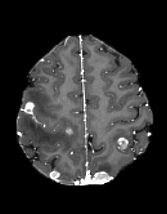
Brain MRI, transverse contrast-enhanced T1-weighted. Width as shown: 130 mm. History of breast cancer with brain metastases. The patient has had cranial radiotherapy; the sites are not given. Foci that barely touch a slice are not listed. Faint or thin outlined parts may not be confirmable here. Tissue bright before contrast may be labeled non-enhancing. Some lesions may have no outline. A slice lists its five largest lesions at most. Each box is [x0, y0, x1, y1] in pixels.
Five lesions are outlined on this slice. An enhancing mass, 12 × 11 mm, lies in the right frontoparietal region. In the picture: box [23, 100, 36, 115]. In the right parietal lobe there is a metastasis, 9 × 8 mm. Location in the picture: box [50, 170, 61, 180]. In the right frontoparietal region there is an enhancing nodule, 7 × 5 mm. Position: box [66, 127, 73, 135]. A metastasis, 13 × 11 mm, lies in the left parieto-occipital region. Location in the picture: box [93, 171, 109, 184]. In the left parietal lobe there is an enhancing nodule, 10 × 10 mm. Position: box [117, 138, 129, 150].